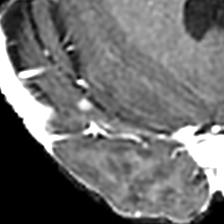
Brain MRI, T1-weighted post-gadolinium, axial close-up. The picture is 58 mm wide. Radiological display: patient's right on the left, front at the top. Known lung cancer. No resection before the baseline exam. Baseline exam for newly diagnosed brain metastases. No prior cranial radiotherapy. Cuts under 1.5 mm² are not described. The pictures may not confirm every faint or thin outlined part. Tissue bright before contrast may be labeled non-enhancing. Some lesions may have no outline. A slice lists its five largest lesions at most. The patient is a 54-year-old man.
Findings: There is a metastasis in the right posterior fossa, measuring 5 × 4 mm.
Impression: Enhancing nodule in the right posterior fossa.